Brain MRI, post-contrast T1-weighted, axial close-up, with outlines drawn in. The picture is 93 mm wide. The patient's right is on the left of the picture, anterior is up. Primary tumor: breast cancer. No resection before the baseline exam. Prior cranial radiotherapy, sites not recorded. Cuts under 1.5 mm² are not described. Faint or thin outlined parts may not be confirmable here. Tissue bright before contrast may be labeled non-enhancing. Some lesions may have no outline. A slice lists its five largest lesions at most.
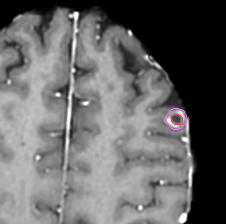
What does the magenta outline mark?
A metastasis in the left frontal lobe measures 9 × 8 mm. Its center does not enhance.
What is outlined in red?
The non-enhancing core, 5 × 4 mm.